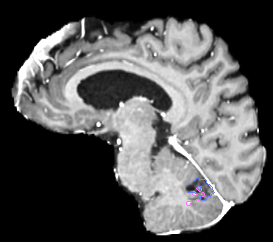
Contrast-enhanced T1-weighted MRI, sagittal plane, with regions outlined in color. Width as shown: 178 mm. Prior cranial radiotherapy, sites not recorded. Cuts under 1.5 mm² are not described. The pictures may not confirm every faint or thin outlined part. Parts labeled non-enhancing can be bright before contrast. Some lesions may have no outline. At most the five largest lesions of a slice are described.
Magenta: tumor; blue: surgical cavity.
There is a surgical cavity in the right cerebellar hemisphere, 19 × 13 mm on this slice. In the right cerebellar hemisphere there is enhancing tissue at the cavity margin, 3 mm. Enhancing tissue at the cavity margin in the right cerebellar hemisphere measures 2 mm. In the right cerebellar hemisphere there is enhancement along the surgical cavity, 3 mm. It barely stands out from the surrounding brain here. Enhancing tissue at the cavity margin, 2 mm, lies in the right cerebellar hemisphere. It barely stands out from the surrounding brain here.